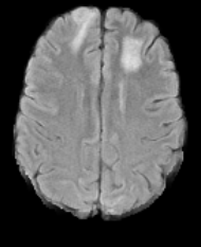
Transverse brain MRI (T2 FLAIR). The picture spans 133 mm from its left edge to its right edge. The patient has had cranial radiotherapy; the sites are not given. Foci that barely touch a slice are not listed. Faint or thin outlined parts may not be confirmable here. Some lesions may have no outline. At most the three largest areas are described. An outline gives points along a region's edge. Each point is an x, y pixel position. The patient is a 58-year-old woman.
Findings: Edema of 30 × 16 mm surrounds a 12 × 10 mm lesion in the right frontal lobe. Extent of the bright signal: outline 83,8 92,10 96,14 96,17 94,18 93,23 89,26 88,33 83,40 82,46 78,51 73,51 73,49 71,48 71,42 73,41 75,32 77,31 78,27 86,23 86,21 89,19 89,15 87,13 78,13 72,18 71,14 75,10. A lesion of 13 × 10 mm in the left frontal lobe has surrounding bright signal, in keeping with edema, over 23 × 17 mm. Extent of the bright signal: outline 124,39 137,39 142,42 141,45 133,42 127,51 127,54 132,61 141,57 141,65 139,69 134,72 126,72 122,65.
Impression: Perilesional edema.